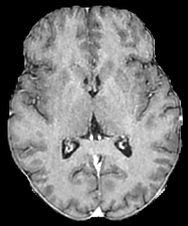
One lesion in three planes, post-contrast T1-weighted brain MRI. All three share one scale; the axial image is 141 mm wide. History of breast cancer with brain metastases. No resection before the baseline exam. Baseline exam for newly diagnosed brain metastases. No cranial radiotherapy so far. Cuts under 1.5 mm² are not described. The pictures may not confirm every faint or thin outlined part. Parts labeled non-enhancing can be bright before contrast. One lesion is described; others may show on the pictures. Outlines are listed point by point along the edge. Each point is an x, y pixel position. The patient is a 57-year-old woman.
Axial: 95 mm from end to end in four parts, largest parts at outline (8, 128) (10, 128) (10, 132) (11, 133) (10, 136) (8, 136) (8, 131) (7, 130) and (17, 163) and (40, 194).
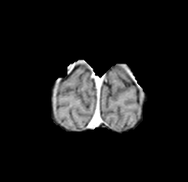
Coronal: 52 mm from end to end in two parts, parts at outline (58, 78) (61, 79) (61, 82) (60, 83) (60, 84) (61, 85) (61, 89) (60, 91) (59, 91) (57, 93) (56, 95) (56, 100) (57, 101) (57, 104) (56, 104) (57, 106) (56, 107) (56, 109) (57, 110) (56, 113) (61, 123) (58, 123) (58, 122) (56, 120) (54, 116) (54, 114) (53, 113) (53, 103) (52, 102) (52, 98) (53, 97) (53, 89) (55, 87) (55, 85) (56, 84) (56, 80) and outline (78, 60) (84, 60) (92, 70) (89, 70) (85, 67) (82, 67) (86, 65) (84, 64) (78, 64) (78, 63) (70, 74) (67, 72) (69, 69) (68, 66).
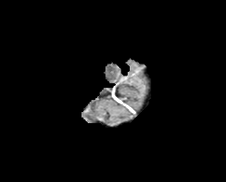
Sagittal: 36 mm from end to end in five parts, largest parts at outline (129, 60) (137, 62) (140, 66) (143, 64) (146, 66) (142, 70) (143, 71) (142, 77) (146, 78) (148, 88) (144, 98) (140, 94) (139, 90) (140, 89) (139, 88) (137, 89) (136, 85) (123, 83) (117, 86) (116, 84) (118, 82) (117, 80) (116, 83) (109, 83) (109, 80) (116, 78) (115, 75) (119, 70) (125, 76) (128, 74) (130, 68) (127, 64) and outline (122, 88) (125, 88) (125, 91) (126, 92) (125, 94) (121, 94) (123, 92) (121, 90) and outline (129, 91) (136, 91) (137, 96) (135, 94) (132, 94).
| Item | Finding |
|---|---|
| Lesion | thin, surface-based enhancing metastasis over the right cerebral hemisphere |
| Size | 95 mm in the axial plane and 66 mm in height, 5.7 mL |